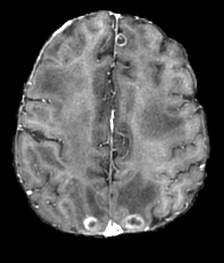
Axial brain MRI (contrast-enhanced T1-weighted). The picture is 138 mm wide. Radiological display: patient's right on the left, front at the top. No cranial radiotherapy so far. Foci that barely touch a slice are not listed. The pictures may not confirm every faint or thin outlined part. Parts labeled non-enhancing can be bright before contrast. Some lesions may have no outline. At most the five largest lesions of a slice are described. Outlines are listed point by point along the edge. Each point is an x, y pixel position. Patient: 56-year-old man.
Three lesions are outlined on this slice. There is a ring-enhancing lesion in the right parieto-occipital region, measuring 12 × 10 mm. A non-enhancing core lies within it. In the picture: outline (88, 216) (96, 217) (99, 220) (101, 224) (99, 233) (92, 235) (85, 230) (83, 222). There is an enhancing metastasis in the paramedian frontal region, measuring 9 × 8 mm. It enhances as a rim around a non-enhancing center. In the picture: outline (119, 33) (123, 33) (128, 40) (125, 47) (118, 47) (115, 44) (115, 37). A centrally non-enhancing metastasis in the left parieto-occipital region measures 15 × 13 mm. Its center does not enhance. Location in the picture: outline (127, 214) (140, 214) (145, 221) (143, 229) (139, 232) (127, 232) (122, 226) (122, 219).